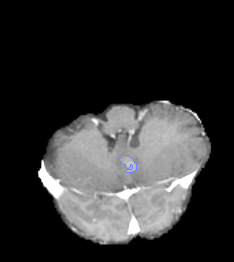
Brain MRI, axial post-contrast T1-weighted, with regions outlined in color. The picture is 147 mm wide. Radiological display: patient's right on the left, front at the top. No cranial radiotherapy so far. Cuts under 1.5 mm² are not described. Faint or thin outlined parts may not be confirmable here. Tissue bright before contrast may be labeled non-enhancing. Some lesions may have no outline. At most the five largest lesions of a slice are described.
Blue: tumor.
- A lesion, 13 × 9 mm, lies in the left medial cerebellum. It is faint on this slice.